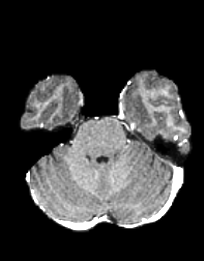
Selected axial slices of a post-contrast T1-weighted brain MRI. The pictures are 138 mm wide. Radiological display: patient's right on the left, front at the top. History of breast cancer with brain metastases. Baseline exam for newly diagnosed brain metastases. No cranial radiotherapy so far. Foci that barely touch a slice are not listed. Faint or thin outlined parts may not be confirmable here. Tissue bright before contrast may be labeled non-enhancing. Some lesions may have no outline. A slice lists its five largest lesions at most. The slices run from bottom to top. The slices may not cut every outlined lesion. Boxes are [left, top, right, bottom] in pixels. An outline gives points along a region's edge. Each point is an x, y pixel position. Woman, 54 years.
Slice 1: No lesion marked on this slice.
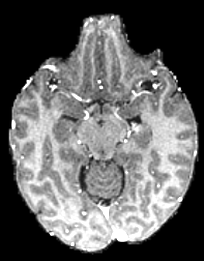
Slice 2: No metastasis is outlined at this level.
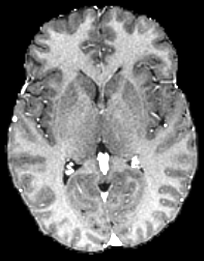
Slice 3: No metastasis is outlined at this level.
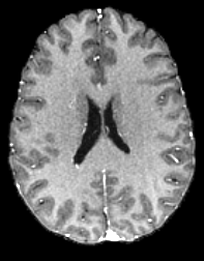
Slice 4: No metastasis is outlined at this level.
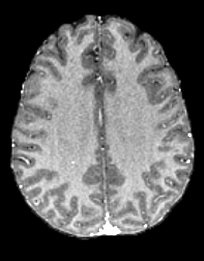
Slice 5: Metastasis in the right parietal lobe, 7 × 6 mm, box [31, 197, 40, 206].
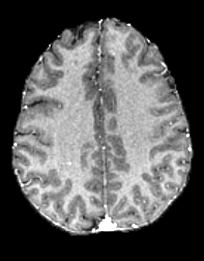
Slice 6: Poorly enhancing lesion in the left frontal lobe, 3 mm, box [113, 52, 116, 55].
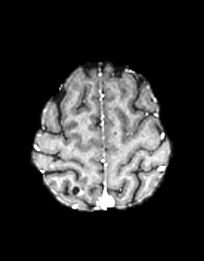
Slice 7: Ring-enhancing metastasis in the right parietal lobe, 11 × 8 mm, box [69, 183, 85, 196].
The exam shows three outlined metastases, 0.43 mL in all. The largest by volume, 11 × 8 mm, is in the right parietal lobe.